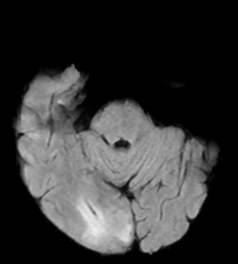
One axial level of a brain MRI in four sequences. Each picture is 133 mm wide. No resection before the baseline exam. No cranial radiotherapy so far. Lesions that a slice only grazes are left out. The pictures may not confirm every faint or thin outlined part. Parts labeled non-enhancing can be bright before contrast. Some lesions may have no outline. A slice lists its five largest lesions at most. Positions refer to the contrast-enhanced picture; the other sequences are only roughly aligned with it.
FLAIR image.
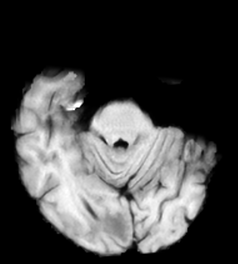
Pre-contrast T1-weighted image.
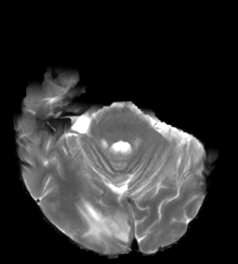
T2-weighted image.
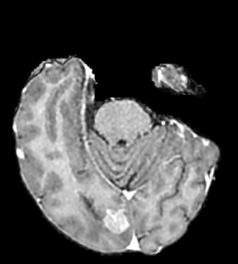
Post-contrast T1-weighted image.
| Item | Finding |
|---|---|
| Lesion 1 | enhancing lesion in the right cerebral hemisphere, 17 × 14 mm, edema 36 × 25 mm |